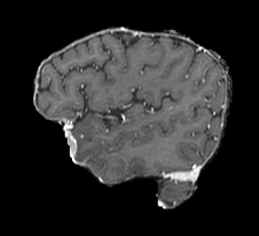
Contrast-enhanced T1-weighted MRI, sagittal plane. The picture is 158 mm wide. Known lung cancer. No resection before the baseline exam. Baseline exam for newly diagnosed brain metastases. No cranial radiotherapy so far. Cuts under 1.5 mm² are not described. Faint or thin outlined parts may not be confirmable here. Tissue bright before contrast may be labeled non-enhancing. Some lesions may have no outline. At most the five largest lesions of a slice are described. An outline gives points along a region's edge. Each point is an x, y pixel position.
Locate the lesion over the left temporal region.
Outline 65,129 70,130 76,139 77,151 74,158 76,163 70,157 70,147 65,137.
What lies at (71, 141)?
A plaque-like enhancing deposit over the left temporal region measures 22 mm long and up to 6 mm thick.
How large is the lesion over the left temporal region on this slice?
About 22 mm long and up to 6 mm thick.